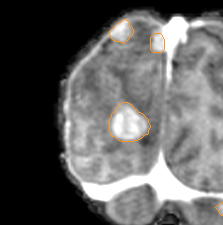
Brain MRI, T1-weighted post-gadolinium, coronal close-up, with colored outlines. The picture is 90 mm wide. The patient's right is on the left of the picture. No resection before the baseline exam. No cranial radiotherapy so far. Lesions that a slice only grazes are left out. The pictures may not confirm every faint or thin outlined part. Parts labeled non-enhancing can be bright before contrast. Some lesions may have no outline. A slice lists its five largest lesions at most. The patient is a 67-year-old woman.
Orange: tumor.
Findings: A metastatic lesion, 17 × 15 mm, lies in the right occipital lobe. An enhancing metastasis, 10 × 8 mm, lies in the right parieto-occipital region. A metastasis in the right parieto-occipital region measures 8 × 7 mm. In the left cerebellar hemisphere there is a metastasis, 5 mm in the part shown.